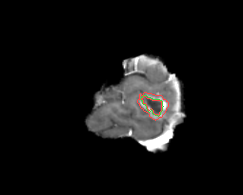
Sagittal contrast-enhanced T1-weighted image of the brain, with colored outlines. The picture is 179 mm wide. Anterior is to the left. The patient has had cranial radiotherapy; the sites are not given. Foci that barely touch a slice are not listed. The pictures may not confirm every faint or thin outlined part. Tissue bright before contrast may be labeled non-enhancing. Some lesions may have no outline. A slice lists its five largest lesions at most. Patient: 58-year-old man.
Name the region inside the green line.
Postoperative cavity in the left temporal lobe, 18 × 12 mm.
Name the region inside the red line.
Enhancing tissue at the cavity margin, 23 mm long and up to 4 mm thick, lies in the left temporal lobe.